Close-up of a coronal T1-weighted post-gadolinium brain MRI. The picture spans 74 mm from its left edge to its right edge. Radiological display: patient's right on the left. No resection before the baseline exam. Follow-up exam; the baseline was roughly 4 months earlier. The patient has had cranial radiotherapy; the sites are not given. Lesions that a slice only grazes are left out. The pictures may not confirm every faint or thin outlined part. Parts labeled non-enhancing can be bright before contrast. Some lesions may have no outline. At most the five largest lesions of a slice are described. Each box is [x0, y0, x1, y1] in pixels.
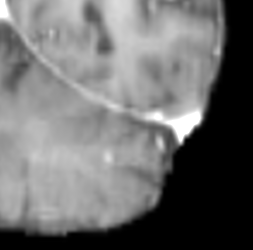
A poorly enhancing lesion in the left cerebellar hemisphere measures 5 × 5 mm. Position: box [100, 148, 115, 165].